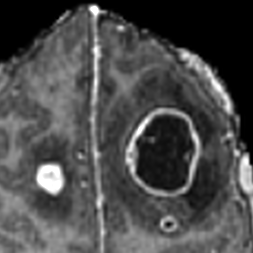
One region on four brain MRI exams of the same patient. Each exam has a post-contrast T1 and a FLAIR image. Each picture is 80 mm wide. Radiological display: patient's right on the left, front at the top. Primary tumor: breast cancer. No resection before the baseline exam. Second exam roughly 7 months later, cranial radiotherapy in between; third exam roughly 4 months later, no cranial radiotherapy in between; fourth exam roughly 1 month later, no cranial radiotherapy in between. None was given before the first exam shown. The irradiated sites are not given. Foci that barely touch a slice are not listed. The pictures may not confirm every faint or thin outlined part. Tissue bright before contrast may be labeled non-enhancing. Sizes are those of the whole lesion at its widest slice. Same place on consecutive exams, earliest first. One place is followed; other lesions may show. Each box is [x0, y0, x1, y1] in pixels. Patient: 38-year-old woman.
First exam: 29 × 24 mm, 8.6 mL, box [125, 108, 201, 196].
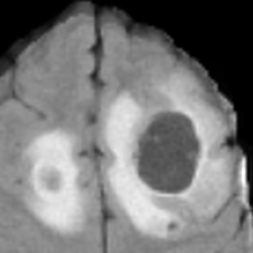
First exam, FLAIR: edema 54 × 45 mm at this level.
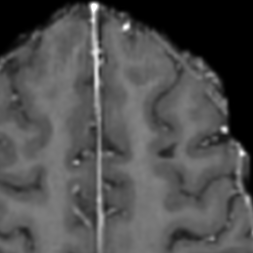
Second exam: no lesion outlined at this place.
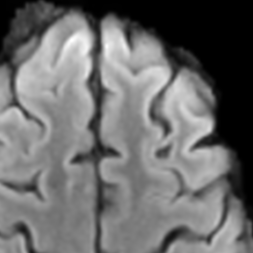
Second exam, FLAIR image.
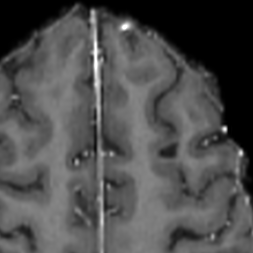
Third exam: no lesion outlined at this place.
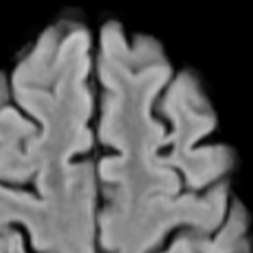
Third exam, FLAIR image.
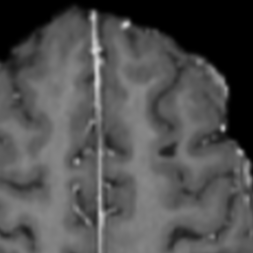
Fourth exam: no lesion outlined at this place.
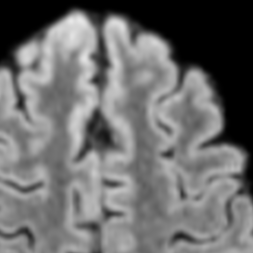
Fourth exam, FLAIR image.
Target: a metastasis in the left frontal lobe. On the second exam, it is no longer outlined (previously 29 mm). On the third exam, it still has no outline. On the fourth exam, it still has no outline.